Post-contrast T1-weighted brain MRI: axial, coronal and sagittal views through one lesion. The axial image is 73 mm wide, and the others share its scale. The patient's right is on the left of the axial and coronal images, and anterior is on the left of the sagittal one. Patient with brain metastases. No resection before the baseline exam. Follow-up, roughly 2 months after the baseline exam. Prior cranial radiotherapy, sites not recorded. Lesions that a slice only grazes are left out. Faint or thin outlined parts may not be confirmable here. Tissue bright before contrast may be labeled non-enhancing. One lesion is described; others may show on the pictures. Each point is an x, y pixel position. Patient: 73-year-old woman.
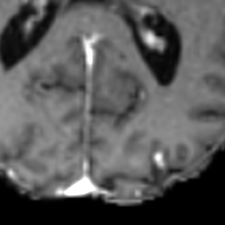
Axial: 7 × 4 mm, (160, 162).
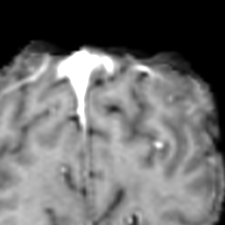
Coronal: 4 mm, (158, 144).
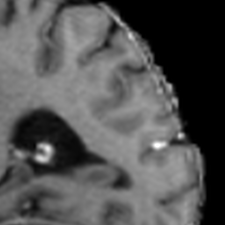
Sagittal: 7 × 4 mm, (157, 144).
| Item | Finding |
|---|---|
| Lesion | metastasis in the left parieto-occipital region |
| Size | 7 × 4 mm axial, 4 mm high, 0.04 mL |